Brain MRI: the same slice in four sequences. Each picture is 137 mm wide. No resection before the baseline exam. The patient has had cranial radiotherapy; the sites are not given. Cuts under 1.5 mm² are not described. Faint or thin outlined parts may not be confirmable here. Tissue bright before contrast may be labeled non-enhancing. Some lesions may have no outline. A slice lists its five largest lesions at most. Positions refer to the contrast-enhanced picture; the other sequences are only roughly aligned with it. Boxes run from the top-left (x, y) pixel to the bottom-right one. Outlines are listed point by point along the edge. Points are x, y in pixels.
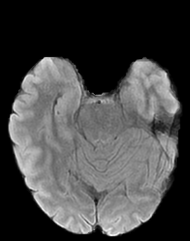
FLAIR image.
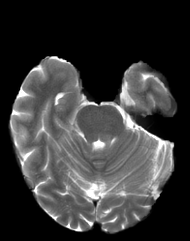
T2-weighted image.
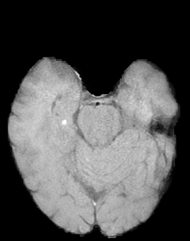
Unenhanced T1-weighted image.
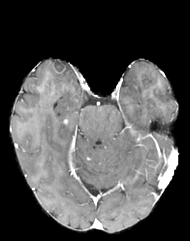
Contrast-enhanced T1-weighted image.
Two metastases lie at this level. There is a lesion in the right temporal lobe, measuring 6 × 5 mm. It has a part labeled non-enhancing. Location in the picture: outline 64,119 69,120 67,125 62,125 62,120. In the right medial cerebellum there is a metastasis, 5 mm. It has a part labeled non-enhancing. No surrounding edema is seen on this slice. Location in the picture: box (86, 156) to (92, 162).